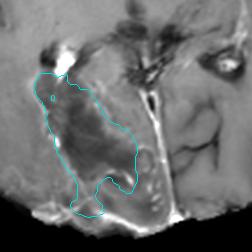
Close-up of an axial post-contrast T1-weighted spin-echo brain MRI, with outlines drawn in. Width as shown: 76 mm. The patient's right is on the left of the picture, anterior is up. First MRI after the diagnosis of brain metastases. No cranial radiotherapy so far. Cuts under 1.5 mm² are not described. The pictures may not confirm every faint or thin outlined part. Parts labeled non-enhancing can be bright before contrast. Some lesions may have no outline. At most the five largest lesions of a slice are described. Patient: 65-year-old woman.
Cyan: surgical cavity.
Findings: Postoperative cavity in the right parieto-occipital region, 46 × 25 mm.